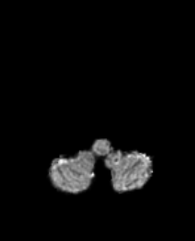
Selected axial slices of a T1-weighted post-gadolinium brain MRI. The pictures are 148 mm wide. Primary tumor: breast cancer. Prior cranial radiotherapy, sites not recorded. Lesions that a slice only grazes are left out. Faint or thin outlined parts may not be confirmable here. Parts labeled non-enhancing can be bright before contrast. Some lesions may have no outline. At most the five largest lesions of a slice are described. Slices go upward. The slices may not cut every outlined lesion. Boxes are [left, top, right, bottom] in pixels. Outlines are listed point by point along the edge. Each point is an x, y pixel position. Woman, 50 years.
Slice 1: Enhancing metastasis in the left cerebellar hemisphere, 8 × 7 mm, box [112, 156, 120, 165].
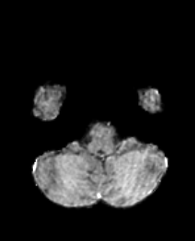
Slice 2: Lesion in the left posterior fossa, 6 × 6 mm, box [107, 157, 114, 163].
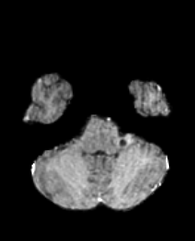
Slice 3: Ring-enhancing lesion in the left cerebellar hemisphere, 14 × 10 mm, box [117, 134, 133, 147].
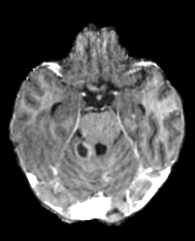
Slice 4: Ring-enhancing lesion in the right posterior fossa, 16 × 13 mm, box [74, 142, 92, 159]; faint lesion on the right, 2 mm, box [86, 116, 88, 119]; metastasis in the left medial cerebellum, 10 × 9 mm, box [101, 171, 112, 183]; metastasis in the left temporal lobe, 5 mm, box [131, 113, 135, 119].
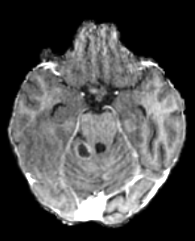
Slice 5: Lesion in the right posterior fossa, 16 × 13 mm, box [74, 142, 92, 159]; faint lesion on the right, 6 × 5 mm in two parts, parts at box [82, 118, 87, 122] and box [83, 114, 86, 116]; enhancing lesion in the left medial cerebellum, 6 × 5 mm, box [103, 174, 110, 181].
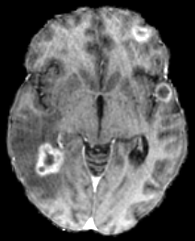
Slice 6: Enhancing mass in the right temporoparietal region, 27 × 21 mm, box [36, 142, 64, 177]; enhancing metastasis in the left frontal lobe, 17 × 13 mm, box [131, 25, 152, 43]; metastatic lesion in the left frontotemporal region, 16 × 13 mm, box [156, 83, 172, 103].
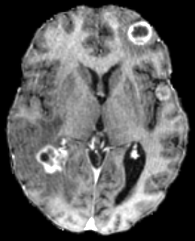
Slice 7: Metastasis in the right temporoparietal region, 24 × 22 mm, box [36, 145, 67, 174]; faint lesion in or next to the corpus callosum, 4 mm, box [104, 67, 107, 71]; metastasis in the left frontal lobe, 20 × 20 mm, box [128, 21, 153, 46]; metastasis in the left frontotemporal region, 13 × 12 mm, box [156, 86, 171, 100].
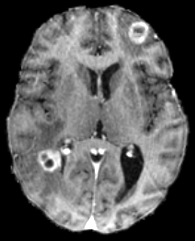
Slice 8: Enhancing lesion in the right temporoparietal region, 20 × 18 mm, box [37, 149, 62, 172]; enhancing metastasis near the midline, 7 × 3 mm, box [98, 77, 101, 86]; metastasis in the left frontal lobe, 18 × 16 mm, box [128, 21, 150, 43]; enhancing metastasis in the left frontotemporal region, 8 × 7 mm, box [165, 101, 172, 111].
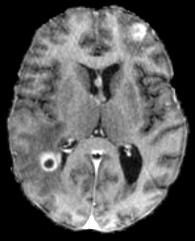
Slice 9: Enhancing metastasis in the right temporoparietal region, 18 × 17 mm, box [40, 152, 61, 171]; enhancing metastasis near the midline, 10 × 7 mm, box [94, 76, 103, 89]; enhancing mass in the left frontal lobe, 16 × 14 mm, box [129, 22, 147, 42]; enhancing metastasis in the left frontotemporal region, 4 mm, box [166, 101, 169, 105].
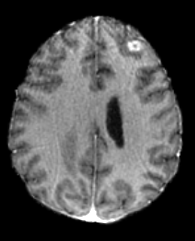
Slice 10: Enhancing metastasis in the left frontal lobe, 14 × 10 mm, box [126, 40, 144, 52].
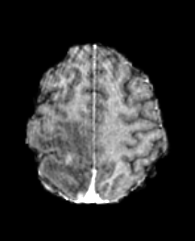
Slice 11: Metastasis in the right frontoparietal region, 10 × 7 mm, box [64, 153, 73, 165]; enhancing lesion in the right parieto-occipital region, 8 × 6 mm, box [76, 191, 85, 199].
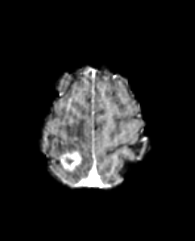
Slice 12: Enhancing metastasis in the right frontoparietal region, 18 × 17 mm, box [59, 150, 82, 171].
Outlined metastases on these slices: 16. The largest by volume, 27 × 21 mm, is in the right temporoparietal region.